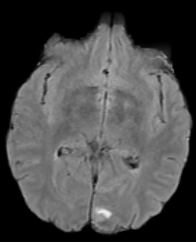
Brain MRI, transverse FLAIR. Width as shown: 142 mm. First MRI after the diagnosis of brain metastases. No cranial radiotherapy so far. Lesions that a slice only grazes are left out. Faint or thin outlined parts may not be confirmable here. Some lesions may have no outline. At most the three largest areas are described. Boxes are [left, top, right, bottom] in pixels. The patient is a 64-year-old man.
{"edema 1": "13 × 8 mm in the left parieto-occipital region; box [95, 208, 111, 218]"}